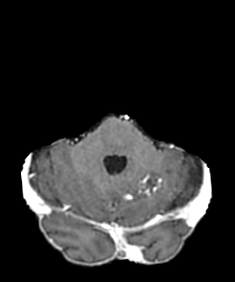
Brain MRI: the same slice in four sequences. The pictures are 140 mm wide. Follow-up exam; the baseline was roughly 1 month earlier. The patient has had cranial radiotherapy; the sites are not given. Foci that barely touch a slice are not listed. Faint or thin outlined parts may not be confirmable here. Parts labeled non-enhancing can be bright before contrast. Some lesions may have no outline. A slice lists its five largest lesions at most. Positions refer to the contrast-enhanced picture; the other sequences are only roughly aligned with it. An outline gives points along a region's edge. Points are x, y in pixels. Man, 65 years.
T1-weighted post-gadolinium image.
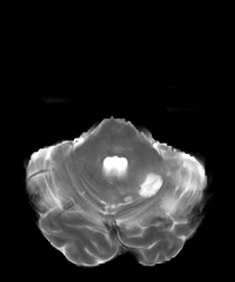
T2-weighted image.
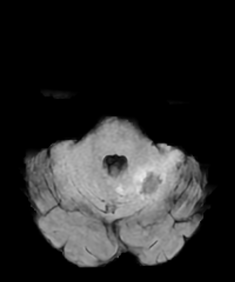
FLAIR image.
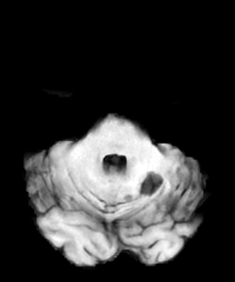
Unenhanced T1-weighted image.
Findings: Postoperative cavity in the left cerebellar hemisphere, 13 × 7 mm. T2/FLAIR-bright signal of 34 × 22 mm, edema or treatment change, borders it. Position: outline (151, 173) (157, 173) (159, 176) (155, 177) (158, 179) (158, 183) (152, 189) (152, 193) (148, 189) (146, 191) (142, 190) (146, 187) (147, 180) (151, 176). There is enhancement along the surgical cavity in the left medial cerebellum, measuring 7 × 5 mm. The bright signal around the cavity reaches it. In the picture: outline (124, 194) (132, 194) (134, 196) (134, 200) (132, 201) (124, 200) (122, 198). Enhancing tissue at the cavity margin in the left posterior fossa measures 17 mm long and up to 4 mm thick. It lies within the bright signal around the cavity. Location in the picture: outline (147, 173) (151, 174) (151, 177) (147, 181) (146, 188) (144, 188) (143, 190) (145, 191) (149, 188) (150, 191) (152, 193) (152, 192) (152, 188) (157, 183) (157, 179) (154, 175) (162, 178) (161, 187) (155, 194) (153, 194) (151, 196) (147, 196) (143, 194) (139, 195) (138, 194) (138, 190) (140, 188) (139, 181) (142, 180) (147, 175).
Impression: Enhancement along the surgical cavity in the left posterior fossa.